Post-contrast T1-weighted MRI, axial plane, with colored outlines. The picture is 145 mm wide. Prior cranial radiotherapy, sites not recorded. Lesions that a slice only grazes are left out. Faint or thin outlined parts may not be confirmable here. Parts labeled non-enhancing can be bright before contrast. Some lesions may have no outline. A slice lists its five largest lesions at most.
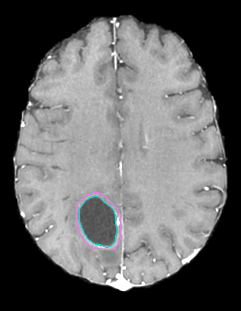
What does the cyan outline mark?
The non-enhancing core, 32 × 22 mm.
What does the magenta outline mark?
A largely non-enhancing lesion, 36 × 27 mm, lies in the right parieto-occipital region.